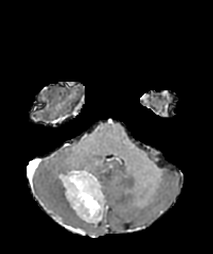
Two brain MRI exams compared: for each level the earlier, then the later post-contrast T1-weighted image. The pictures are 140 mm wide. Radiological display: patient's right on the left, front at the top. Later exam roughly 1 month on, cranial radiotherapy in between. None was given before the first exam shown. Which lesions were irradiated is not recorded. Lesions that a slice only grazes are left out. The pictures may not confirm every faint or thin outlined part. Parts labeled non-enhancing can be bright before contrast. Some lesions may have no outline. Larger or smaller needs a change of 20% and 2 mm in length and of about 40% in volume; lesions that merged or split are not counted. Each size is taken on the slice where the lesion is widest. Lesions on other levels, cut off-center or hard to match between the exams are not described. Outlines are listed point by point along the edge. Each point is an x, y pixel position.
Level 1, earlier: lesion in the right cerebellar hemisphere, 42 mm, outline (70, 171) (88, 171) (102, 184) (107, 199) (106, 216) (98, 225) (80, 220) (70, 207) (59, 178).
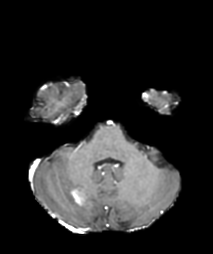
Level 1, later: the lesion in the right cerebellar hemisphere decreased from 42 to 17 mm (volume 13 to 0.69 mL), parts at outline (73, 189) (78, 189) (85, 193) (87, 197) (86, 204) (83, 206) (76, 204) (71, 193) and outline (86, 207) (89, 207) (88, 209) (86, 209) and outline (88, 202) (91, 202) (92, 206) (89, 206).
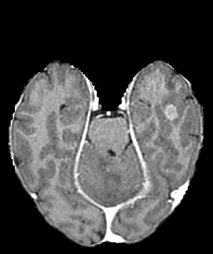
Level 2, earlier: lesion in the left temporal lobe, 14 mm, outline (168, 103) (175, 105) (179, 113) (171, 122) (162, 114).
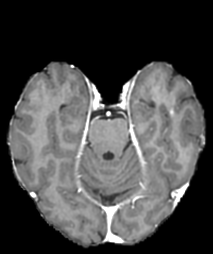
Level 2, later: the lesion in the left temporal lobe has a volume of 0.07 mL, previously 1.1 mL, outline (171, 107) (173, 107) (173, 116) (170, 116) (169, 114) (169, 110).
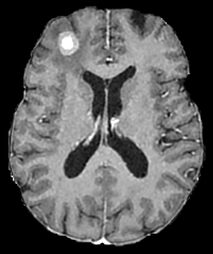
Level 3, earlier: lesion in the right frontal lobe, 17 mm, outline (62, 31) (73, 31) (79, 39) (79, 48) (73, 55) (60, 52) (58, 36).
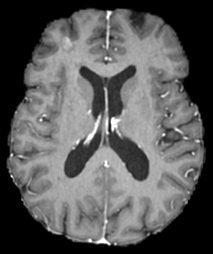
Level 3, later: the lesion in the right frontal lobe decreased from 17 to 9 mm (volume 1.7 to 0.18 mL), outline (64, 35) (73, 42) (70, 50) (62, 48).
{"changes": "two smaller"}